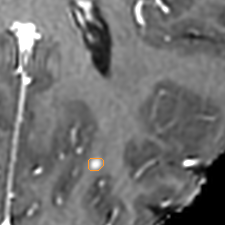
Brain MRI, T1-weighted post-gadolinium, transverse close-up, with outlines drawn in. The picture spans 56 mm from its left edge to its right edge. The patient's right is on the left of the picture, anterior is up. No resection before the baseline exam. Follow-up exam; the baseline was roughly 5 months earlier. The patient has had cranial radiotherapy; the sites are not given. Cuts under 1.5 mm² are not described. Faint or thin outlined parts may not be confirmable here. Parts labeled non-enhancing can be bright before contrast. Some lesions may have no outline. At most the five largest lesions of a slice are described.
Orange: tumor.
An enhancing nodule in the left parieto-occipital region measures 4 mm.